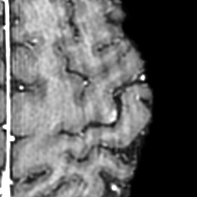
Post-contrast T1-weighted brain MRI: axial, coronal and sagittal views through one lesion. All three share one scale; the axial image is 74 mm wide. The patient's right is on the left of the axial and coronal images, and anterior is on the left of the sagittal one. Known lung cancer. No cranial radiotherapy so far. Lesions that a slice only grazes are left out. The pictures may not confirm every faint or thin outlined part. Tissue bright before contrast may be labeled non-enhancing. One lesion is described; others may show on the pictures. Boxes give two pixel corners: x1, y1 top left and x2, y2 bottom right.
Axial: 5 × 4 mm, box x1=107 y1=109 x2=117 y2=122.
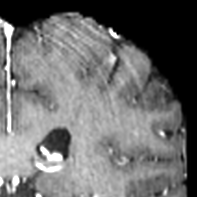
Coronal: 5 × 3 mm, box x1=109 y1=52 x2=116 y2=65.
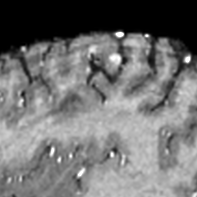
Sagittal: 5 × 5 mm, box x1=109 y1=53 x2=122 y2=66.
There is an enhancing metastasis in the left frontoparietal region. Overall size: 5 × 4 mm axially, 6 mm craniocaudally; volume 0.04 mL.